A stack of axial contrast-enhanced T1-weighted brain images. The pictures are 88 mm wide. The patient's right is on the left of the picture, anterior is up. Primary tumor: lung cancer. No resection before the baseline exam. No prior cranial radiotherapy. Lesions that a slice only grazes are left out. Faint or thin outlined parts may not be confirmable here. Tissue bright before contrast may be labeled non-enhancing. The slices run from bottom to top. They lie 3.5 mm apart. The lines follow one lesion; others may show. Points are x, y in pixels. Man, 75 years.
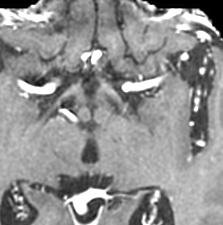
Slice 1: the lesion has no outline here.
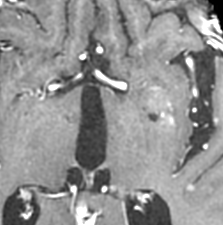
Slice 2: 18 × 9 mm, faint, (155, 100).
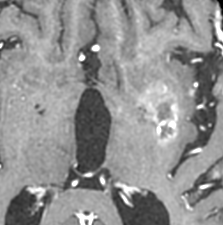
Slice 3: 25 × 15 mm, with a non-enhancing core, (161, 102).
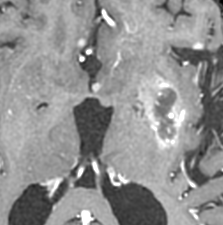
Slice 4: 28 × 19 mm, with a non-enhancing core, (162, 103).
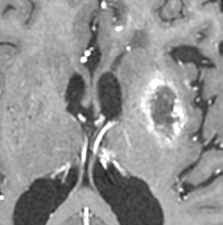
Slice 5: 31 × 18 mm, with a non-enhancing core, (159, 101).
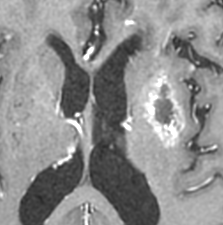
Slice 6: 30 × 17 mm, with a non-enhancing core, (161, 110).
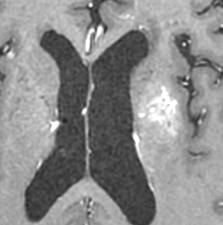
Slice 7: 22 × 16 mm, (161, 109).
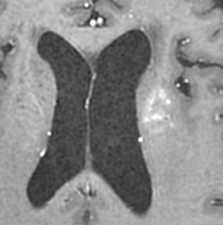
Slice 8: 14 × 10 mm, (156, 114).
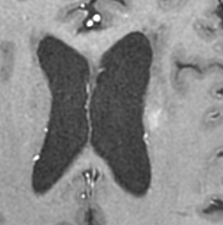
Slice 9: 2 mm, faint, (155, 114).
There is a metastasis in the left subinsular region. It measures 31 × 18 mm in the axial plane and 26 mm in total height, with a volume of 6.0 mL. The non-enhancing core makes up 23% of its volume.